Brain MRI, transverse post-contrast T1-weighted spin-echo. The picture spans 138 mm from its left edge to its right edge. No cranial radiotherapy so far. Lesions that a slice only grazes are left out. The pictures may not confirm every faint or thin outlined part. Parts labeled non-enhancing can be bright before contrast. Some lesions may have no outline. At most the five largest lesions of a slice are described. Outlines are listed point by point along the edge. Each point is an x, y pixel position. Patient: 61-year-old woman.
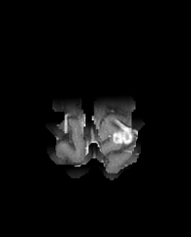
There is a metastatic lesion in the left frontoparietal region, measuring 16 × 13 mm. It has a part labeled non-enhancing. Location in the picture: outline 121,127 129,127 133,132 133,139 129,143 124,141 122,143 114,144 112,142 113,133.